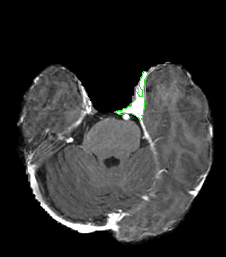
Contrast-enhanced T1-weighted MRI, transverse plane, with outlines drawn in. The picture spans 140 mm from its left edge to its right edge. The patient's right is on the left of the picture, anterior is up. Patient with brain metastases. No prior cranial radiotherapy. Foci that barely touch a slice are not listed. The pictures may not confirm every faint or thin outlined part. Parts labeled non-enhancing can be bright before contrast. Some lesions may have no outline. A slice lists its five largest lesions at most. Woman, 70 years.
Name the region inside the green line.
There is a sheet-like enhancing lesion over the left frontotemporal region, measuring 31 mm long and up to 8 mm thick.